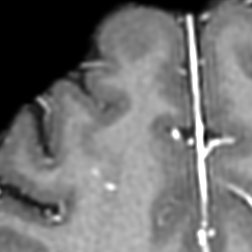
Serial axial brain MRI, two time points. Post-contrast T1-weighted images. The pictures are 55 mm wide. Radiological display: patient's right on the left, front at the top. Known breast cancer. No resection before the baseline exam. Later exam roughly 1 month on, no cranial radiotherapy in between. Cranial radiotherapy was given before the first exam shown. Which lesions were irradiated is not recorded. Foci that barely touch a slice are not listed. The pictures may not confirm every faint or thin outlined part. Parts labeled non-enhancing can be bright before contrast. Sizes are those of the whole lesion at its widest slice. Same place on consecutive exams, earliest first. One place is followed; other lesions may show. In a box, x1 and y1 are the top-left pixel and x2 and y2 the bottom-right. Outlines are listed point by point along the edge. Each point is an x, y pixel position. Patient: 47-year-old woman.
First exam: 4 mm, 0.03 mL in two parts, parts at box x1=91 y1=168 x2=100 y2=176 and box x1=104 y1=181 x2=117 y2=190.
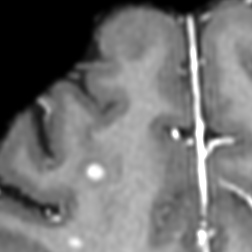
Second exam: 5 × 5 mm, 0.06 mL, outline 92,164 107,169 104,183 93,184 86,178 85,172.
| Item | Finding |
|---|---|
| Lesion | metastasis in the right frontal lobe |
| Second exam | has a volume of 0.06 mL, previously 0.03 mL |